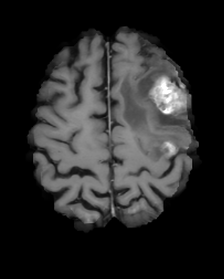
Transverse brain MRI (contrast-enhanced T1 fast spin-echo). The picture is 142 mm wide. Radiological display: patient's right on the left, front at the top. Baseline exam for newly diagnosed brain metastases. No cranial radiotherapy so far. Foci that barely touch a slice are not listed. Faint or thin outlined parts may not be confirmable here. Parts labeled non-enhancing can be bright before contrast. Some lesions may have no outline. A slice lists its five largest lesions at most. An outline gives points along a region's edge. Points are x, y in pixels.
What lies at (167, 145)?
An enhancing metastasis, 12 × 8 mm, lies in the left frontoparietal region.
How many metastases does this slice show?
Two: 40 × 23 mm in three parts in the left frontal lobe and 12 × 8 mm in the left frontoparietal region.